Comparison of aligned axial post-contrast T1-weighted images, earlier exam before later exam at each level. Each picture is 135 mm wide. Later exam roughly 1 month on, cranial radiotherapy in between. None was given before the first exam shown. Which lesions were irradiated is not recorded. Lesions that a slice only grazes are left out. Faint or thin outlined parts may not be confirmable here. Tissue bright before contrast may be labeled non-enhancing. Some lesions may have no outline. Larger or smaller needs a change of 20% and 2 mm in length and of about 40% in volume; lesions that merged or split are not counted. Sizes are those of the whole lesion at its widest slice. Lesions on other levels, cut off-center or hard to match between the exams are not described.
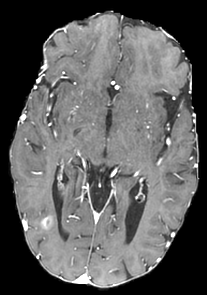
Level 1, earlier: lesion in the right temporo-occipital region, 11 mm.
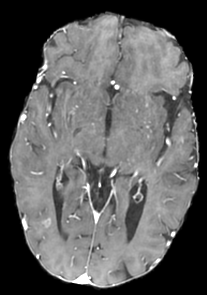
Level 1, later: the lesion in the right temporo-occipital region has shrunk from 11 to 8 mm.
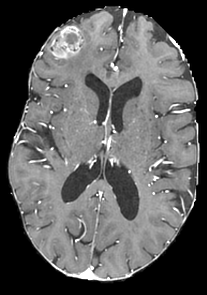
Level 2, earlier: lesion in the right frontal lobe, 26 mm.
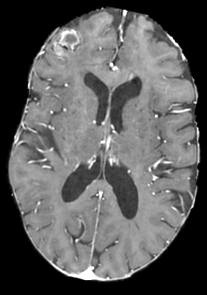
Level 2, later: the lesion in the right frontal lobe measures 22 mm against 26 mm before (volume 5.8 to 2.9 mL).
Outlined metastases on the whole exam: two earlier, two now. Their total volume went from 6.4 to 3.1 mL. Among the lesions described: one smaller.